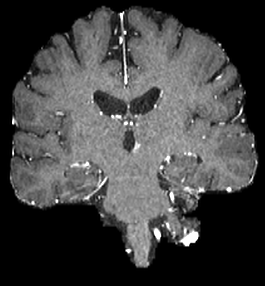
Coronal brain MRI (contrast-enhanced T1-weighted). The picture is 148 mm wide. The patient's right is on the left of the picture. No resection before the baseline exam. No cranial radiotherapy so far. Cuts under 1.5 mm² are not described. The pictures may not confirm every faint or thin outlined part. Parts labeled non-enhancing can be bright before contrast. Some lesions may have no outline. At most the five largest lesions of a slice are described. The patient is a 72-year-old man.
- An enhancing lesion, 6 × 4 mm, lies near the midline.